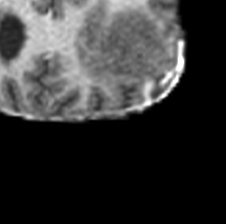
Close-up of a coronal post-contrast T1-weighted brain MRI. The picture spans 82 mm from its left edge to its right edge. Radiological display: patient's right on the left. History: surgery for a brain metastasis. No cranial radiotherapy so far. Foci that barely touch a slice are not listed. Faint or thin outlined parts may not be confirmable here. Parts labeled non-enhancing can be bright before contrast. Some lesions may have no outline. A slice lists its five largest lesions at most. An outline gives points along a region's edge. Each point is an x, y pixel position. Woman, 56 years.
{"cavity": "in the left frontal lobe, 8 × 7 mm; outline 155,76 163,77 159,81 160,86 161,86 163,83 173,83 168,89 165,90 165,93 163,95 152,94 156,87", "lesion 1": "enhancing tissue at the cavity margin in the left frontal lobe, 16 × 6 mm in two parts; parts at outline 150,79 155,80 156,89 150,93 151,96 149,98 145,98 145,84 and outline 174,66 178,66 178,73 171,78 168,83 165,83 159,87 159,79 162,79 167,75"}